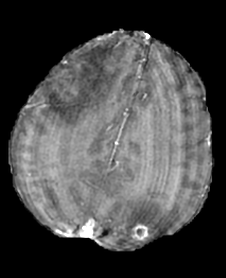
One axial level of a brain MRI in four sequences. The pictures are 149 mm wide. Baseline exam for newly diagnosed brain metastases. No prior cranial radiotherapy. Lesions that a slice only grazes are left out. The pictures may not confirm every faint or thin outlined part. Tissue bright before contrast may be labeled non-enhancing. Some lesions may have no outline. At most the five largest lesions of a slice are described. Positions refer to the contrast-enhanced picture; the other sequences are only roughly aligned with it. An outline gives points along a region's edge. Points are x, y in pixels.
Post-contrast T1-weighted image.
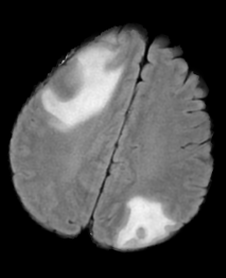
T2 FLAIR image.
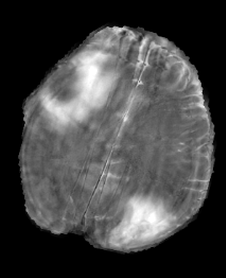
T2-weighted image.
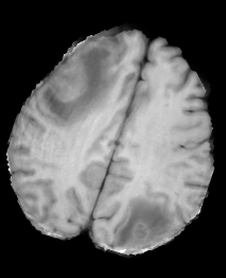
Unenhanced T1-weighted image.
Findings: An enhancing lesion, 13 × 12 mm, lies in the left parieto-occipital region. It has a non-enhancing center. Bright T2/FLAIR signal (edema or treatment change) of 43 × 34 mm surrounds it. Position: outline (137, 224) (146, 225) (149, 229) (149, 235) (145, 241) (136, 241) (131, 237) (133, 232) (132, 229).
Impression: Enhancing metastasis in the left parieto-occipital region.